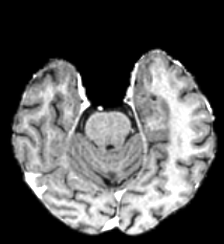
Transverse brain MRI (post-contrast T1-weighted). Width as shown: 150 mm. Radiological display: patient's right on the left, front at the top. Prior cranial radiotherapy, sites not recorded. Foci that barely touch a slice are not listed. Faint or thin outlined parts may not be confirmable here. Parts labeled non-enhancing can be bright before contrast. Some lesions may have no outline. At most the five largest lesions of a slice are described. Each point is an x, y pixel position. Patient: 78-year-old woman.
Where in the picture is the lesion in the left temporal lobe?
(200, 133).
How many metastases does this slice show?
One: 3 mm in the left temporal lobe.
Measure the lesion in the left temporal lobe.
About 3 mm.